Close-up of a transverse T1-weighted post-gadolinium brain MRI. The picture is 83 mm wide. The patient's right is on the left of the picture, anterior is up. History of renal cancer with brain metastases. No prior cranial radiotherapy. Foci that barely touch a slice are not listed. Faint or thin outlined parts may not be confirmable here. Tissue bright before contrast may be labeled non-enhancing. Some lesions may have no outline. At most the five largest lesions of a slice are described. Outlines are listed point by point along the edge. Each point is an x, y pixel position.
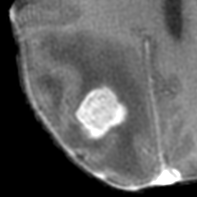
Findings: An enhancing metastasis in the right frontoparietal region measures 26 × 22 mm. Position: outline 104,83 127,106 127,120 108,138 90,144 72,116 85,94.
Impression: Enhancing mass in the right frontoparietal region.